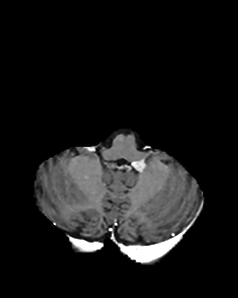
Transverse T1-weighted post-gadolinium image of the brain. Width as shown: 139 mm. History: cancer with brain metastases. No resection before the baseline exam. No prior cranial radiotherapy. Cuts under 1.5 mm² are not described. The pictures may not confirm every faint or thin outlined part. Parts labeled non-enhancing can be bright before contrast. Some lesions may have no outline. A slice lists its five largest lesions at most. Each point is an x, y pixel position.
{"lesions on this slice": 2, "lesion 1": "sheet-like enhancing lesion over the right cerebellar hemisphere, 7 × 4 mm; (91, 149)", "lesion 2": "metastasis in the left posterior fossa, 10 × 8 mm; (139, 165)"}